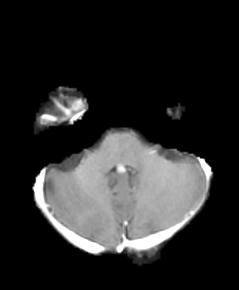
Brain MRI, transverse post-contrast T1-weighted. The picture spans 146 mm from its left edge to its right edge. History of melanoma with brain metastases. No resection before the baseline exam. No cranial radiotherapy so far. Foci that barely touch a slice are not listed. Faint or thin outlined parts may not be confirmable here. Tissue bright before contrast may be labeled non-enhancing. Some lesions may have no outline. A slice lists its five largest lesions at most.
Near the midline there is an enhancing metastasis, 7 × 6 mm.